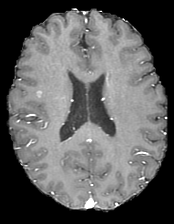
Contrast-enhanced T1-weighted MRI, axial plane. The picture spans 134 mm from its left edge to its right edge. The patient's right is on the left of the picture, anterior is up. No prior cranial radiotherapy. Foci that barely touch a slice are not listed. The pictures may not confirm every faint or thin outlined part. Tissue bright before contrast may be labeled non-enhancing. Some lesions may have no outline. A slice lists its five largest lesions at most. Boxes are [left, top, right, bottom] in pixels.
- There is a faint lesion in the right frontoparietal region, measuring 7 × 6 mm. Position: box [36, 90, 43, 98].